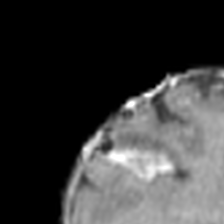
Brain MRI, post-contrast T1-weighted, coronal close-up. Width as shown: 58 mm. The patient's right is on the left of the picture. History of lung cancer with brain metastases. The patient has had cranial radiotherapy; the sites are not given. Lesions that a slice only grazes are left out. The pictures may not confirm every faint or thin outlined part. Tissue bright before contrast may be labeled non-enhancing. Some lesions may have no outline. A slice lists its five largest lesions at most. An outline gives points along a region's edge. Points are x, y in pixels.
Findings: Enhancement along the surgical cavity in the right frontal lobe measures 18 × 9 mm. Position: outline 117,147 162,150 169,157 173,173 157,175 148,184 128,169 110,163 106,151.
Impression: Enhancing tissue at the cavity margin in the right frontal lobe.